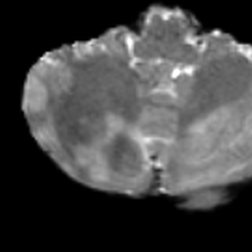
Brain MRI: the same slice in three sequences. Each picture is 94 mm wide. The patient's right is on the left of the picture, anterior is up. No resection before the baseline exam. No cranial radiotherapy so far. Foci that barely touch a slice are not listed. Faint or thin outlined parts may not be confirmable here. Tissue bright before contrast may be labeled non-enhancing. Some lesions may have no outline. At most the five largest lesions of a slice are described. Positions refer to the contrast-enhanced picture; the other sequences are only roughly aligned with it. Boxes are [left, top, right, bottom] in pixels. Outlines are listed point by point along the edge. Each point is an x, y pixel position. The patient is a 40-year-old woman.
T2-weighted image.
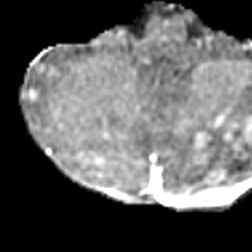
Contrast-enhanced T1-weighted image.
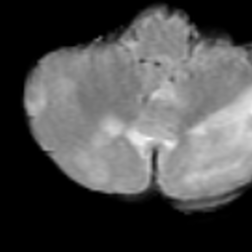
T2 FLAIR image.
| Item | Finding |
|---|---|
| Lesion 1 | enhancing nodule in the right cerebellar hemisphere, 5 × 5 mm, edema 12 × 8 mm; box [27, 89, 37, 102] |
| Lesion 2 | metastasis in the right cerebellar hemisphere, 9 × 5 mm, edema 32 × 16 mm; box [87, 151, 106, 170] |
| Lesion 3 | poorly enhancing lesion in the right medial cerebellum, 6 × 5 mm, shared edema; box [132, 158, 147, 170] |
| Lesion 4 | enhancing lesion in the left cerebellar hemisphere, 22 × 11 mm in two parts, edema 40 × 25 mm; parts at box [195, 132, 210, 164] and box [203, 169, 227, 188] |
| Lesion 5 | enhancing lesion in the left cerebellar hemisphere, 20 × 17 mm in four parts in the part shown, shared edema; largest parts at outline 224,108 232,108 233,113 230,114 224,121 223,125 215,130 213,127 209,126 209,122 213,124 216,116 and box [223, 113, 251, 144] and box [233, 138, 241, 151] |